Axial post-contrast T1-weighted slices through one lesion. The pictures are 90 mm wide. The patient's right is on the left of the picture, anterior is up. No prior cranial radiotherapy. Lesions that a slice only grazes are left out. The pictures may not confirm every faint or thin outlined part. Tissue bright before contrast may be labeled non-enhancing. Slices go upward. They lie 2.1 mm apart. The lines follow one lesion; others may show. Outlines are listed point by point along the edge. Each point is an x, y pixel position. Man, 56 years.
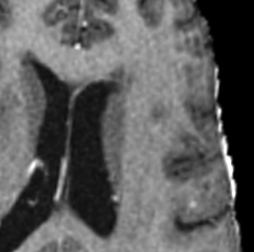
Slice 1: the lesion has no outline here.
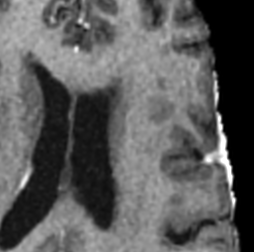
Slice 2: 6 × 4 mm, outline 213,152 217,152 217,157 214,160 213,163 212,164 203,163 203,158 205,156 205,154 209,154.
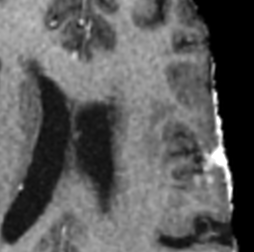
Slice 3: 15 mm long and up to 6 mm thick, outline 204,150 219,150 223,154 223,159 221,165 212,172 213,185 205,185 202,182 196,187 193,183 193,176 203,172 205,162 202,153.
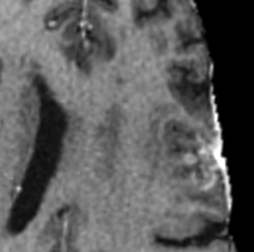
Slice 4: 20 × 15 mm, outline 196,136 205,138 210,144 216,141 223,159 216,172 217,183 209,191 200,191 191,184 192,172 197,174 201,183 205,181 201,175 200,163 187,166 181,162 182,154 197,153 199,146 195,141.
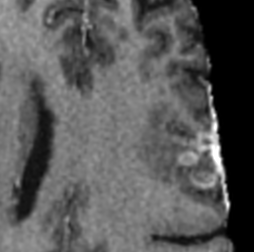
Slice 5: 21 mm long and up to 7 mm thick, outline 200,130 212,132 217,138 221,171 213,189 199,189 191,182 191,175 197,171 206,174 214,171 216,166 207,150 201,156 196,166 187,168 177,162 177,155 189,148 191,141.
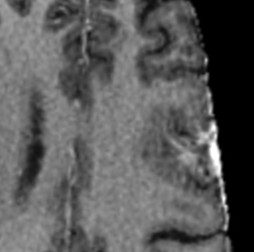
Slice 6: 18 mm long and up to 6 mm thick, outline 200,129 211,132 219,152 222,173 211,182 199,179 196,171 176,158 180,152 178,144 184,147 194,145, leaving out outline 202,144 209,145 209,154 213,159 211,177 204,177 197,166 199,155 194,150.
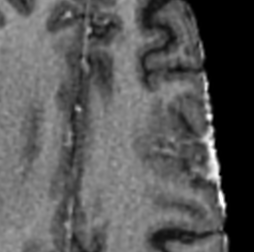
Slice 7: 17 × 8 mm in two parts, parts at outline 205,134 213,138 213,148 217,158 217,175 208,181 195,171 196,168 202,171 207,169 209,154 206,146 199,141 and outline 196,156 199,156 199,159 198,160 195,159.
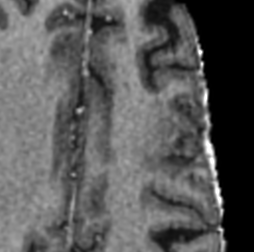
Slice 8: 14 × 7 mm in three parts, parts at outline 196,158 201,158 201,161 197,162 195,161 and outline 201,166 209,172 209,177 203,178 199,175 and outline 205,138 209,139 213,148 213,159 215,165 211,171 203,144.
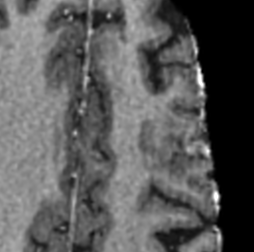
Slice 9: the lesion has no outline here.
- There is enhancing tissue at the cavity margin in the left frontal lobe.
- It extends over 21 mm in the axial plane and 16 mm in height; volume 1.3 mL.